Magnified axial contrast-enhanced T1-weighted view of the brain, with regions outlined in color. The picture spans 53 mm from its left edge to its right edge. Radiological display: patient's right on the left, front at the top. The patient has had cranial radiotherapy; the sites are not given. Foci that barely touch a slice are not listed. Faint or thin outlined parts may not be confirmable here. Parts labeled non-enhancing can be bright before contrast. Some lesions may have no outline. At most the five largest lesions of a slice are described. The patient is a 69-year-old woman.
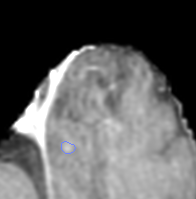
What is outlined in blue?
In the left temporal lobe there is a faint lesion, 4 mm.